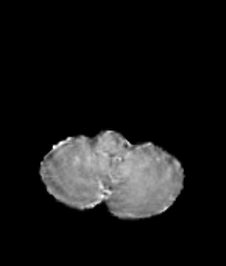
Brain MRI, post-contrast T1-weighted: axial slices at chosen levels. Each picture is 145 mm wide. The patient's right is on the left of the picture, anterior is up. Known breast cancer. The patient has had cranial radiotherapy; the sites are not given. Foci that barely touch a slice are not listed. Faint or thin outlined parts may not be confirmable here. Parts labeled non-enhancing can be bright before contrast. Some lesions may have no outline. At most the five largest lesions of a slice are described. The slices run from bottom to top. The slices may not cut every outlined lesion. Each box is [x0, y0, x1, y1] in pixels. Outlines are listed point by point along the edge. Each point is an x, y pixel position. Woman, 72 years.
Slice 1: Faint lesion in the left cerebellar hemisphere, 4 mm, box [127, 213, 133, 217].
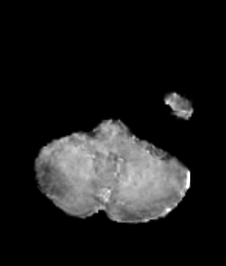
Slice 2: Faint lesion in the cerebellum near the midline, 6 × 3 mm, outline 117,162 120,164 119,174 116,172.
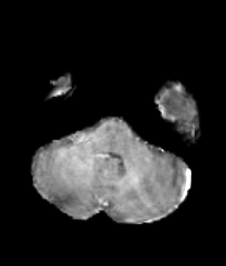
Slice 3: Poorly enhancing lesion in the left cerebellar hemisphere, 6 × 4 mm, outline 128,217 134,218 135,222 126,222 125,221.
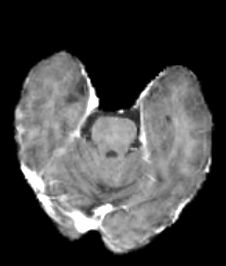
Slice 4: No metastasis is outlined at this level.
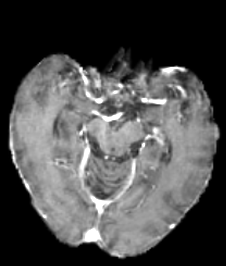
Slice 5: No lesion marked on this slice.
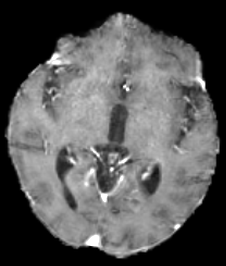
Slice 6: Enhancing lesion in the right parieto-occipital region, 13 × 6 mm, outline 91,167 94,168 94,173 89,179 89,187 86,187 84,185 84,174 86,174.
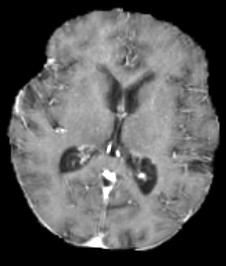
Slice 7: No metastasis is outlined at this level.
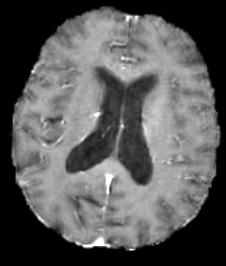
Slice 8: Enhancing lesion in the right temporoparietal region, 9 × 5 mm, outline 20,180 27,180 29,181 28,182 31,184 29,187 26,187 25,185 22,187 21,185 18,183 18,181.
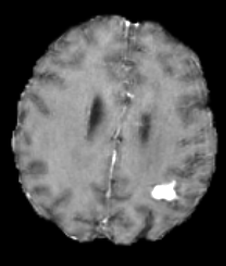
Slice 9: Metastasis in the left parietal lobe, 19 × 16 mm, outline 172,180 176,181 174,190 180,198 179,199 156,200 151,198 152,189 156,185 168,184.
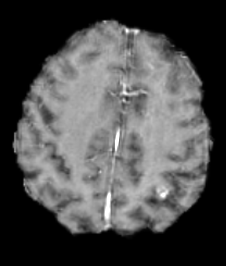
Slice 10: Faint lesion in the left frontal lobe, 7 × 4 mm, outline 146,62 151,62 151,63 155,66 154,70 148,68 146,65; enhancing lesion in the left parietal lobe, 9 × 9 mm, outline 160,185 165,185 167,188 170,189 170,194 165,199 160,199 159,194 157,193 157,188.
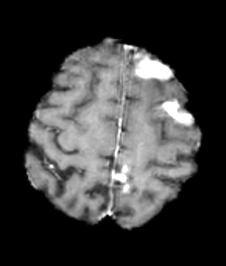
Slice 11: Enhancing lesion in the left frontoparietal region, 18 × 10 mm, outline 123,165 127,165 129,167 129,171 126,172 127,182 130,185 129,193 123,193 122,190 119,188 120,184 119,182 115,180 115,174 120,173 122,171; enhancing metastasis in the left frontal lobe, 29 × 16 mm, outline 142,51 172,69 174,73 173,78 161,81 155,78 143,79 135,75 134,69 138,60 134,59 134,54; enhancing lesion in the left frontal lobe, 25 × 14 mm, outline 170,100 177,100 180,103 181,110 190,113 195,119 195,123 191,126 184,126 183,124 174,123 174,121 162,109 160,109 162,102.
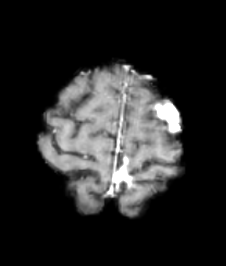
Slice 12: Enhancing mass in the left frontoparietal region, 24 × 14 mm, outline 126,155 130,160 130,164 128,166 130,172 128,173 134,177 133,180 134,187 132,187 131,190 129,191 118,192 115,190 115,185 113,184 113,176 115,175 116,171 120,168 120,166 123,164 123,156; enhancing metastasis in the left frontal lobe, 4 mm, box [145, 75, 151, 78]; enhancing lesion in the left frontal lobe, 23 × 14 mm, outline 166,101 174,105 180,113 180,122 178,124 181,129 177,133 170,133 170,131 168,130 170,126 167,122 165,120 160,120 157,116 157,113 155,110 156,104 158,104 159,102.
Findings: Nine metastases are outlined on this exam, with a total volume of 11 mL. The largest by volume, 29 × 16 mm, is in the left frontal lobe. Supratentorial: six; infratentorial: three.
Impression: Multiple brain metastases.